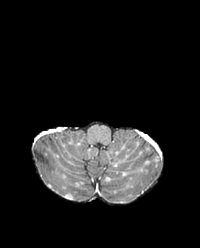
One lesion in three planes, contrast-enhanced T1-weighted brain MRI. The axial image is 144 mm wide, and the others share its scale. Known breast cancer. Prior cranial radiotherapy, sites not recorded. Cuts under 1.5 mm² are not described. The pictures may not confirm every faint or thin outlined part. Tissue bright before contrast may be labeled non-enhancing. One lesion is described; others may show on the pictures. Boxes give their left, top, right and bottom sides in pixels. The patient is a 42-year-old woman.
Axial: 7 × 4 mm, box left=64, top=194, right=73, bottom=200.
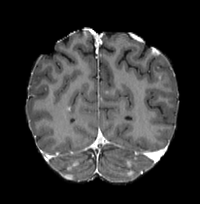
Coronal: 7 × 4 mm, box left=64, top=175, right=73, bottom=180.
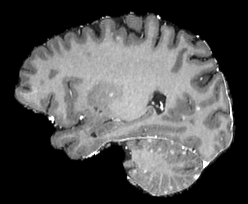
Sagittal: 4 mm, box left=194, top=175, right=199, bottom=179.
Findings: There is an enhancing nodule in the right cerebellar hemisphere. It measures 7 × 4 mm in the axial plane and 4 mm in total height, with a volume of 0.04 mL.